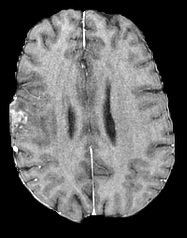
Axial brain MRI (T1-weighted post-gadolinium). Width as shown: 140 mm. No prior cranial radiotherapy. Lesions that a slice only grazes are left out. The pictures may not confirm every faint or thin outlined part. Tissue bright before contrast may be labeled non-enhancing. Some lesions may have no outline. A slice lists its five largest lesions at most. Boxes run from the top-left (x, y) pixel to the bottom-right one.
- Postoperative cavity in the right frontoparietal region, 28 × 14 mm. Position: box (9, 105) to (26, 142).
- There is enhancement along the surgical cavity in the right frontoparietal region, measuring 7 × 6 mm in two parts. In the picture: parts at box (20, 118) to (22, 122) and box (23, 114) to (27, 123).